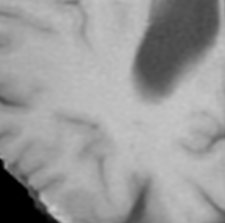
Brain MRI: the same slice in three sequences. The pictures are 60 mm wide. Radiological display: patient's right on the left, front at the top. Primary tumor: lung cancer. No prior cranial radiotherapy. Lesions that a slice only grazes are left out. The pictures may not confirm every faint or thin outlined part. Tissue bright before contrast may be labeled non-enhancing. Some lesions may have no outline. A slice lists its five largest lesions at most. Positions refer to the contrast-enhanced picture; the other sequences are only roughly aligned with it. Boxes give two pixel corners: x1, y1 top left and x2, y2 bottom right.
Unenhanced T1-weighted image.
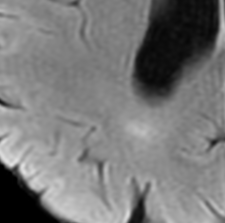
T2 FLAIR image.
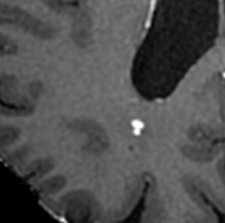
Post-contrast T1-weighted image.
In the right parietal lobe there is an enhancing metastasis, 6 × 4 mm. Surrounding edema measures 9 × 6 mm on this slice. Location in the picture: box x1=130 y1=117 x2=146 y2=137.